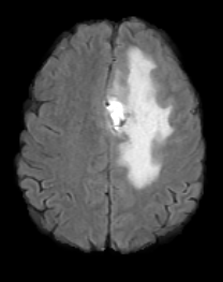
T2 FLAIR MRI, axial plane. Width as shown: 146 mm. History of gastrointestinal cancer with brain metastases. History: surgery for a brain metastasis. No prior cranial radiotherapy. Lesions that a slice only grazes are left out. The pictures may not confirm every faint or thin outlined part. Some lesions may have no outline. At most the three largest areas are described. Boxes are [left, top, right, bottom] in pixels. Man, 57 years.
- The surgical cavity in the left cerebral hemisphere is bordered by 93 × 45 mm of bright signal, edema or treatment change. Extent of the bright signal: box [105, 47, 173, 189].